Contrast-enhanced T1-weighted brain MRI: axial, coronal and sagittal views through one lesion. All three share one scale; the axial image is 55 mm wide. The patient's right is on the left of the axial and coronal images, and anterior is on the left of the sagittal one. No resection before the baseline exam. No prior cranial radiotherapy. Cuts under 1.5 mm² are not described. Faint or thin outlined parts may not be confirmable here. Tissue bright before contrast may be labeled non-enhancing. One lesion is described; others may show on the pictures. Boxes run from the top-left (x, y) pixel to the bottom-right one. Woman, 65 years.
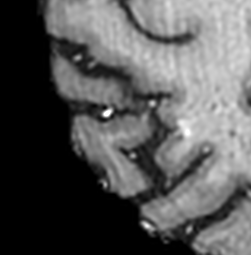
Axial: 5 × 3 mm, box (177, 119) to (193, 139).
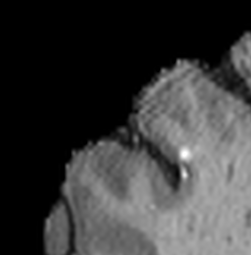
Coronal: 4 mm, box (178, 145) to (193, 161).
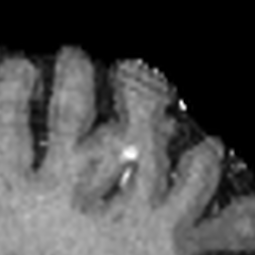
Sagittal: 5 × 4 mm, box (119, 145) to (139, 161).
There is an enhancing lesion in the right parietal lobe. It measures 5 × 3 mm in the axial plane and 4 mm in total height, with a volume of 0.03 mL.